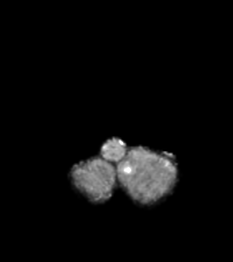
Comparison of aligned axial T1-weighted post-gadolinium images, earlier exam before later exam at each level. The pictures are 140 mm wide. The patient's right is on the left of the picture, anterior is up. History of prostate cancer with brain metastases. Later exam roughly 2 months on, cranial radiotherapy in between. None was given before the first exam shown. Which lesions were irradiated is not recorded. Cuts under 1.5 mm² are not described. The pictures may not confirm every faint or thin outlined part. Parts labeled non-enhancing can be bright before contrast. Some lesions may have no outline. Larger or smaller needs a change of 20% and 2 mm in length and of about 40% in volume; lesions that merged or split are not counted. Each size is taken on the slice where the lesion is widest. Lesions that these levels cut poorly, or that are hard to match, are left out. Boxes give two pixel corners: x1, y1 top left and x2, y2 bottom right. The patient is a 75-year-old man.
Level 1, earlier: lesion in the left medial cerebellum, 7 mm, box x1=123 y1=165 x2=133 y2=174.
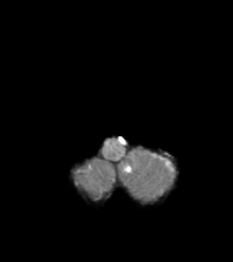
Level 1, later: the lesion in the left medial cerebellum measures 6 mm, previously 7 mm (volume 0.09 to 0.06 mL), box x1=123 y1=165 x2=131 y2=173.
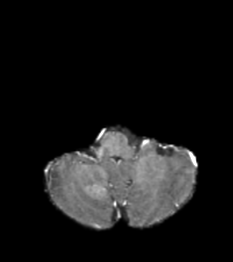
Level 2, earlier: lesion in the right cerebellar hemisphere, 14 mm, box x1=86 y1=185 x2=107 y2=200.
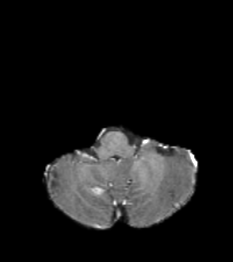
Level 2, later: the lesion in the right cerebellar hemisphere has shrunk from 14 to 9 mm (volume 0.65 to 0.21 mL), box x1=91 y1=186 x2=106 y2=197.
Findings: Outlined metastases on the whole exam: two earlier, two now. Their volume is 0.28 mL, previously 0.74 mL. Among the lesions described: one smaller.